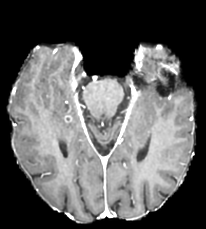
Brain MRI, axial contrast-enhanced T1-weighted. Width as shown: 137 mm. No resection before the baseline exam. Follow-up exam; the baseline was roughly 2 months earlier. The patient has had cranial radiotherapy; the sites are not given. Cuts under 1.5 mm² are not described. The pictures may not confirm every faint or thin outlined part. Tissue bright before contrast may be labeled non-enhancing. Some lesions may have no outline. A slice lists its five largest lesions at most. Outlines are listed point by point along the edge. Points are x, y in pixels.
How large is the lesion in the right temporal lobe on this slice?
About 8 × 7 mm.
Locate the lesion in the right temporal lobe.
Outline (65, 115) (72, 115) (73, 123) (65, 123) (62, 118).